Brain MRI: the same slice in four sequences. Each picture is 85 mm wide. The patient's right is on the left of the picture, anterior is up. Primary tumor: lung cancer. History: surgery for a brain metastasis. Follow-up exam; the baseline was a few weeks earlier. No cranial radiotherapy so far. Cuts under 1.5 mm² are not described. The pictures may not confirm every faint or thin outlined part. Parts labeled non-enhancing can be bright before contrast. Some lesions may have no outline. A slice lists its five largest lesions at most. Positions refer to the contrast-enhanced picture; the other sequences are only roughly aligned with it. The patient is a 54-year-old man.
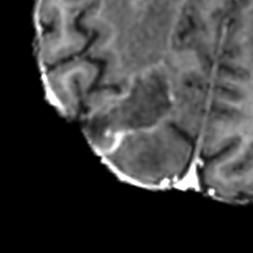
Contrast-enhanced T1-weighted image.
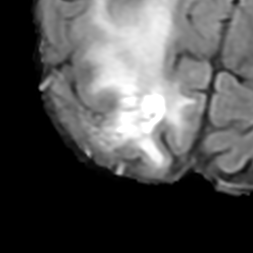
FLAIR image.
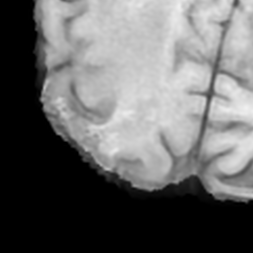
Pre-contrast T1-weighted image.
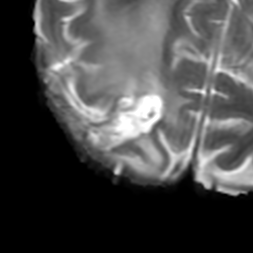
T2-weighted image.
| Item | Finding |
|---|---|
| Cavity | in the right parietal lobe, 31 × 21 mm, edema 56 × 42 mm |
| Lesion 1 | enhancement along the surgical cavity in the right parietal lobe, 32 × 20 mm in four parts, within the edema around the cavity |